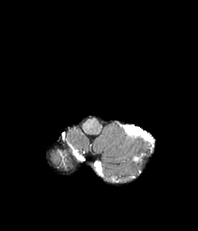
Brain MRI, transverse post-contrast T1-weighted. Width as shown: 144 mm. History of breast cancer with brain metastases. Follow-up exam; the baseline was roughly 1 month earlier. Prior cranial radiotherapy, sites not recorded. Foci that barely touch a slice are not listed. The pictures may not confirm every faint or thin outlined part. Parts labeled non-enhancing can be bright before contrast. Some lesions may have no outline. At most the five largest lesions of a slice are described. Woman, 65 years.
In the left cerebellar hemisphere there is an enhancing lesion, 7 × 4 mm. Enhancing tissue at the cavity margin in the left cerebellar hemisphere measures 12 mm long and up to 5 mm thick. It has a part labeled non-enhancing.